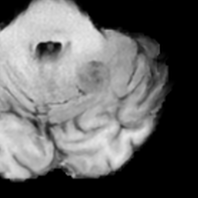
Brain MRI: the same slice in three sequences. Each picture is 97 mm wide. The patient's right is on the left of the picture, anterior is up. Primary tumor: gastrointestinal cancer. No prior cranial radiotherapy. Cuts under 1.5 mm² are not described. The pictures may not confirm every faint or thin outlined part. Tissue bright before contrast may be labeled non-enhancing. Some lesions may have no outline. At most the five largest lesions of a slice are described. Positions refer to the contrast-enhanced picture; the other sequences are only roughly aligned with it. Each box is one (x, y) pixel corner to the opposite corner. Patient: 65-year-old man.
Unenhanced T1-weighted image.
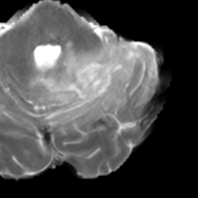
T2-weighted image.
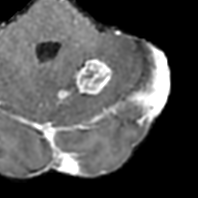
Post-contrast T1-weighted image.
- In the left medial cerebellum there is an enhancing nodule, 6 × 6 mm. Surrounding edema measures 54 × 36 mm on this slice. In the picture: box (57, 90) to (69, 100).
- An enhancing lesion in the left posterior fossa measures 20 × 17 mm. It is partly non-enhancing. The bright T2/FLAIR signal around it joins that of the neighboring lesion. Location in the picture: box (75, 58) to (114, 96).